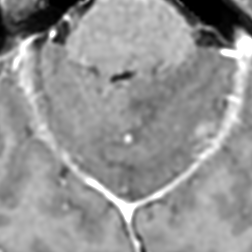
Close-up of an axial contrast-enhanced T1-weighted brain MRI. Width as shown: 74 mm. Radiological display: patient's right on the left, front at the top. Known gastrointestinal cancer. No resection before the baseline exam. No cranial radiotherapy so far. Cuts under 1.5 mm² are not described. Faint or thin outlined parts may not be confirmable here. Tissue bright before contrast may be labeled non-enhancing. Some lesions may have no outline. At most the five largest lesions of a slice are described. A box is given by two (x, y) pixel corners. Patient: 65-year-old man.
{"lesion 1": "metastasis in the cerebellum near the midline, 4 mm; box (122, 132)-(135, 144)"}